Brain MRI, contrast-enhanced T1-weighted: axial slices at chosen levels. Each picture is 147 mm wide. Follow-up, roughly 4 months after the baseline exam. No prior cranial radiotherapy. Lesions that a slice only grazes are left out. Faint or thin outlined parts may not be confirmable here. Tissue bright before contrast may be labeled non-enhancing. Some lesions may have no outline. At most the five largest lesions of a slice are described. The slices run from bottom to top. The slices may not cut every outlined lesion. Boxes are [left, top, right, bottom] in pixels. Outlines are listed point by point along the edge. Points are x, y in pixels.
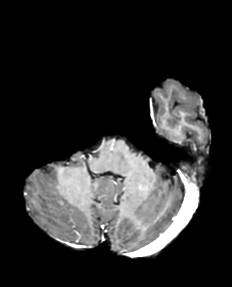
Slice 1: Faint lesion in the right cerebellar hemisphere, 5 × 4 mm, outline 58,200 62,200 64,206 60,206 57,203.
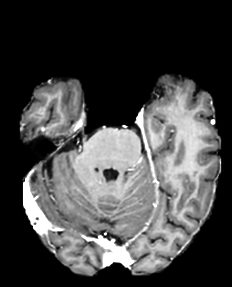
Slice 2: No metastasis is outlined at this level.
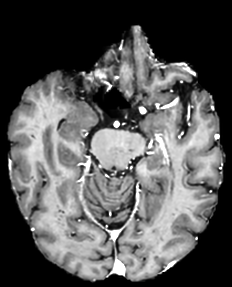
Slice 3: No metastasis is outlined at this level.
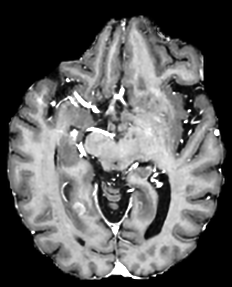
Slice 4: Enhancing lesion in the right occipital lobe, 10 × 8 mm, outline 78,201 86,206 86,213 80,216 72,207.
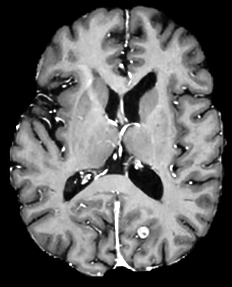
Slice 5: Enhancing lesion in the left parieto-occipital region, 9 × 8 mm, outline 141,227 149,228 149,236 145,239 140,238 137,234 137,229.
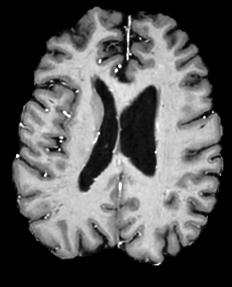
Slice 6: No metastasis is outlined at this level.
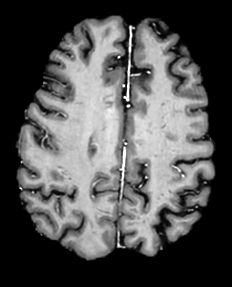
Slice 7: No lesion marked on this slice.
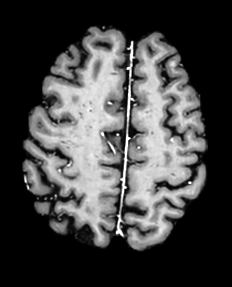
Slice 8: Metastasis in the left frontal lobe, 6 × 5 mm, outline 170,61 177,61 177,65 172,68 169,67; metastasis in the left frontal lobe, 4 mm, box [169, 138, 174, 142].
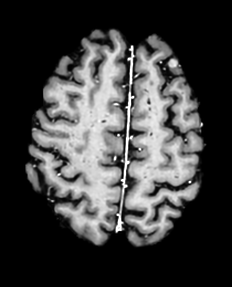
Slice 9: Enhancing nodule in the left frontal lobe, 7 × 6 mm, outline 170,59 175,59 178,61 177,67 171,69 168,66 168,62.
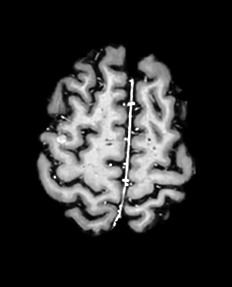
Slice 10: Enhancing metastasis in the right frontal lobe, 7 × 6 mm, outline 62,135 66,136 66,142 60,144 56,141 56,138.
Number of metastases: six; total tumor volume 0.84 mL. The largest by volume, 9 × 8 mm, is in the left parieto-occipital region. Supratentorial: five; infratentorial: one.